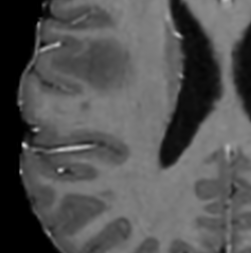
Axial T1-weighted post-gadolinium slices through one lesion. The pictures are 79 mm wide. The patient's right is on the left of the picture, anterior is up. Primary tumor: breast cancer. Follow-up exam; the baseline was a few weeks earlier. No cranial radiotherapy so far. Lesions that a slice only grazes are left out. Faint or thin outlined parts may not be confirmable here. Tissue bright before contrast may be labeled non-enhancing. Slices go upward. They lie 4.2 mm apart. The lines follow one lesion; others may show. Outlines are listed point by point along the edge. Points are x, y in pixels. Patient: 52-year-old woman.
Slice 1: the lesion has no outline here.
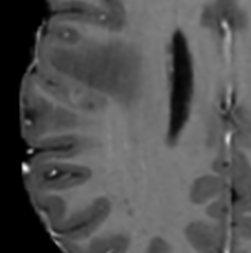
Slice 2: 5 × 4 mm, faint, outline 71,87 84,97 77,102 72,101 69,92.
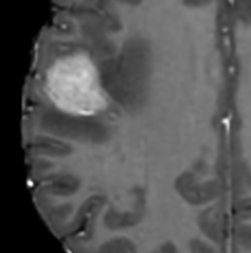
Slice 3: 23 × 20 mm, outline 69,53 88,53 100,67 109,94 109,108 102,115 60,113 46,97 49,64.
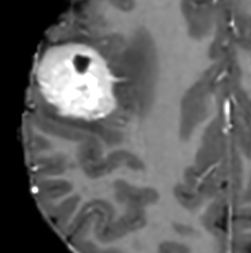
Slice 4: 29 × 24 mm, outline 67,41 92,46 119,76 119,108 106,121 59,116 38,91 42,56.
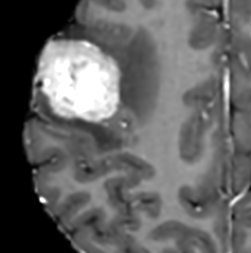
Slice 5: 31 × 26 mm, outline 62,38 95,41 119,61 123,100 110,121 61,121 50,111 38,57.
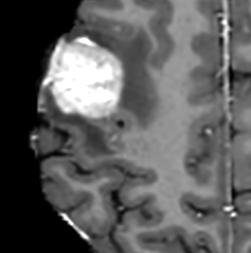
Slice 6: 29 × 25 mm, outline 61,37 90,37 122,62 122,100 104,121 68,116 53,104 45,76.
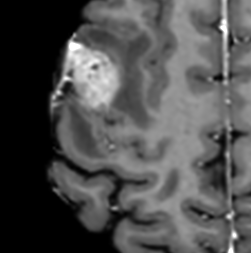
Slice 7: 24 × 18 mm, outline 69,41 100,48 120,65 120,93 106,109 87,111 75,103 72,74 64,72.
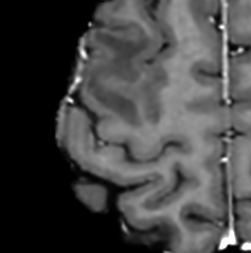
Slice 8: the lesion has no outline here.
{"lesion": "enhancing lesion in the right frontoparietal region", "size": "31 × 26 mm axial, 24 mm high, 9.0 mL"}